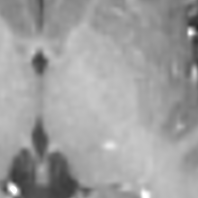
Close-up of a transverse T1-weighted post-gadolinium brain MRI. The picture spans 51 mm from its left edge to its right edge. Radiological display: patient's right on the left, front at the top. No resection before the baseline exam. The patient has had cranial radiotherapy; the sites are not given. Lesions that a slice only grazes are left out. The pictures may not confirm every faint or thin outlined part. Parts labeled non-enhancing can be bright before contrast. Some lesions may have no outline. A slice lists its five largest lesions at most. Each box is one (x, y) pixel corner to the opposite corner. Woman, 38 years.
A faint lesion in the left deep gray matter measures 4 mm. Location in the picture: box (103, 141) to (117, 153).